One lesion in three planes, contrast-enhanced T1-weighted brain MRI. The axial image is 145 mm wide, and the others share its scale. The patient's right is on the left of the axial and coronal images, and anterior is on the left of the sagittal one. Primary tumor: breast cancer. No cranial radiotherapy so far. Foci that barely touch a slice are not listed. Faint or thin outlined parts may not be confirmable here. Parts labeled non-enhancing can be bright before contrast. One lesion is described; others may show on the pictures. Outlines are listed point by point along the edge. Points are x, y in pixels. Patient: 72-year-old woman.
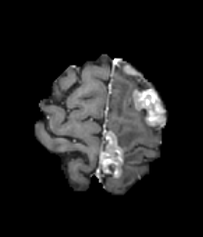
Axial: 36 × 21 mm, outline 108,130 117,135 118,143 127,148 124,152 124,164 121,167 120,179 113,179 109,174 103,173 101,167 101,153 107,143 105,132.
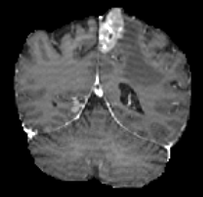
Coronal: 35 × 18 mm, outline 114,8 121,9 121,13 124,18 124,33 122,38 117,41 117,44 111,52 102,54 101,43 99,41 99,28 105,20 108,12.
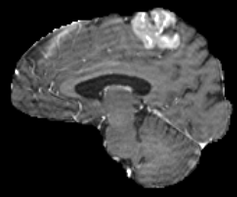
Sagittal: 39 × 34 mm, outline 156,8 174,12 177,15 179,27 177,32 180,34 180,46 177,50 169,50 168,48 162,50 158,47 145,50 144,45 140,40 137,40 137,36 132,30 131,21 138,12 148,14.
The images show a metastasis in the left frontoparietal region. Overall size: 36 × 21 mm axially, 33 mm craniocaudally; volume 9.1 mL.